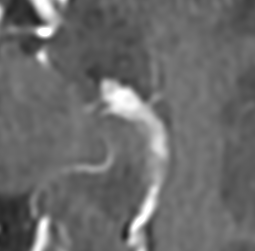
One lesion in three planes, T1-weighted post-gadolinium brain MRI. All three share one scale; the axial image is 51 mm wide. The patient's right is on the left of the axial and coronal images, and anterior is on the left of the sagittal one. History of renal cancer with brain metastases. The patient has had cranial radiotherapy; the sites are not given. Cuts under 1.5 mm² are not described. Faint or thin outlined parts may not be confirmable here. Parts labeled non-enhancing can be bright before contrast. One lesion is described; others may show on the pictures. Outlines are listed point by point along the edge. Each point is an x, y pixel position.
Axial: 11 × 6 mm, outline 101,79 116,79 141,97 144,110 136,121 115,117 98,97.
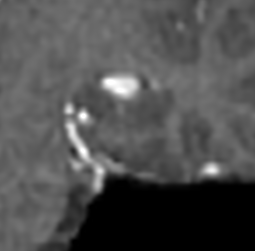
Coronal: 9 × 5 mm, outline 109,74 141,78 139,99 116,101 102,92 99,80.
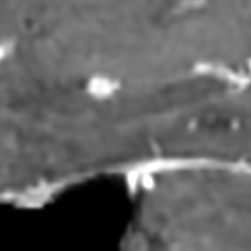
Sagittal: 7 × 6 mm, outline 95,75 119,79 121,87 108,100 92,100 86,83.
{"lesion": "metastasis in the left cerebral hemisphere", "size": "11 × 6 mm axial, 5 mm high, 0.16 mL"}